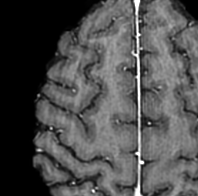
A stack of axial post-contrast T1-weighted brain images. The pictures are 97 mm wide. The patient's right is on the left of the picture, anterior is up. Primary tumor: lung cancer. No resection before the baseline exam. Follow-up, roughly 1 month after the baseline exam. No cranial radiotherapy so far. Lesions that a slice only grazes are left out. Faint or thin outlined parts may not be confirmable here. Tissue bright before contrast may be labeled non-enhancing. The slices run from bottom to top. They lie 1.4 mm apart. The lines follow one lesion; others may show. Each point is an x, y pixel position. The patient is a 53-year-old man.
Slice 1: the lesion has no outline here.
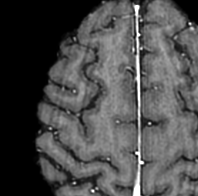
Slice 2: the lesion has no outline here.
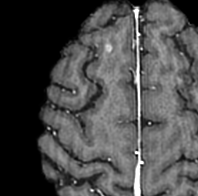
Slice 3: 6 × 4 mm, (108, 47).
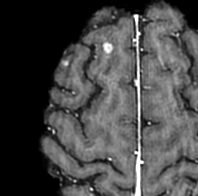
Slice 4: 7 × 6 mm, (107, 46).
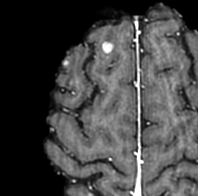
Slice 5: 7 × 7 mm, (107, 47).
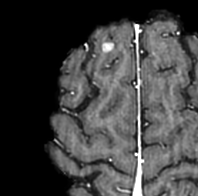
Slice 6: 7 × 6 mm, (106, 47).
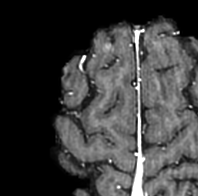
Slice 7: 5 × 4 mm, (108, 46).
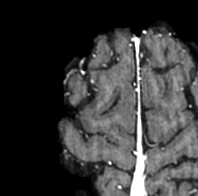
Slice 8: the lesion has no outline here.
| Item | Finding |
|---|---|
| Lesion | enhancing metastasis in the right frontal lobe |
| Size | 7 × 7 mm axial, 8 mm high, 0.16 mL |